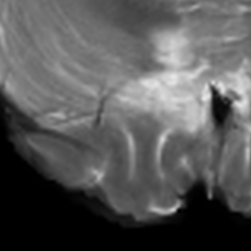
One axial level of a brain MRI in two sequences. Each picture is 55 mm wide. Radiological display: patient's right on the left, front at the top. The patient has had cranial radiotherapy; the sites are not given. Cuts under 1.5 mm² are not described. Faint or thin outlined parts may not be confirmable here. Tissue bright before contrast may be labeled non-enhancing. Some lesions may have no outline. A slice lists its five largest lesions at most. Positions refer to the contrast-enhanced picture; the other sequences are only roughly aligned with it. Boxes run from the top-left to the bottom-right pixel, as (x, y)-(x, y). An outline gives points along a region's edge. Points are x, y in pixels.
T2-weighted image.
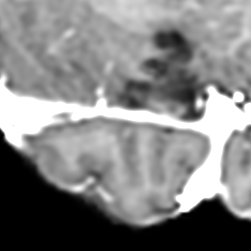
T1-weighted post-gadolinium image.
Findings: A resection cavity of 20 × 17 mm lies in the right cerebellar hemisphere. T2/FLAIR-bright signal of 17 × 7 mm, edema or treatment change, borders it. Position: outline (173, 29) (184, 32) (193, 46) (190, 69) (199, 76) (201, 89) (196, 108) (190, 112) (149, 110) (126, 103) (120, 89) (131, 78) (148, 78) (151, 75) (142, 68) (142, 60) (160, 54) (153, 36). There is enhancement along the surgical cavity in the right cerebellar hemisphere, measuring 5 × 2 mm. It barely stands out from the surrounding brain here. In the picture: outline (130, 63) (135, 63) (136, 69) (149, 75) (149, 78) (136, 78) (129, 71). Enhancing tissue at the cavity margin, 4 mm, lies in the right cerebellar hemisphere. Its enhancement is faint at this level. In the picture: box (142, 46)-(159, 56).
Impression: Enhancing tissue at the cavity margin in the right cerebellar hemisphere.